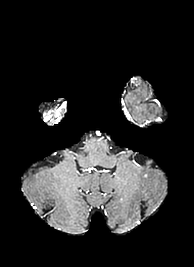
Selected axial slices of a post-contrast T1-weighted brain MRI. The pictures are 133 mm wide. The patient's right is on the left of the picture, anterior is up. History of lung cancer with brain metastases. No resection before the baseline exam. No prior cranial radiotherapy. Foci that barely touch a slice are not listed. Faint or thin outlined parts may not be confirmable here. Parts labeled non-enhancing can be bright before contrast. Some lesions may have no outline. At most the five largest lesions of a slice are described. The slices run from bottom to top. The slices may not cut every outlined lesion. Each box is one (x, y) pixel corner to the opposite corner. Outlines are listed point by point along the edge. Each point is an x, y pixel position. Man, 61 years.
Slice 1: Enhancing metastasis in the left cerebellar hemisphere, 2 mm, box (120, 198) to (123, 201); enhancing nodule in the left cerebellar hemisphere, 4 mm, box (144, 174) to (148, 179).
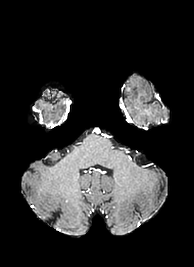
Slice 2: Metastasis in the right cerebellar hemisphere, 3 mm, box (65, 199) to (68, 203); metastasis in the left temporal lobe, 3 mm, box (127, 88) to (130, 92).
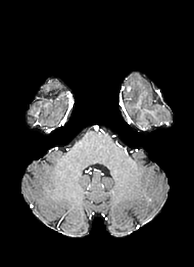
Slice 3: Enhancing metastasis in the left temporal lobe, 5 mm, box (127, 87) to (132, 92); enhancing nodule in the left cerebellar hemisphere, 2 mm, box (149, 199) to (151, 201).
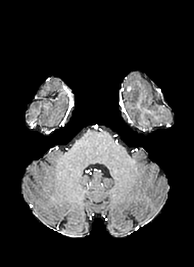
Slice 4: Enhancing nodule in the left temporal lobe, 5 mm, box (127, 86) to (132, 92).
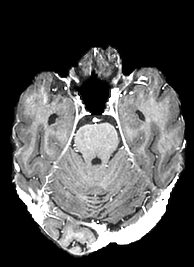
Slice 5: No metastasis is outlined at this level.
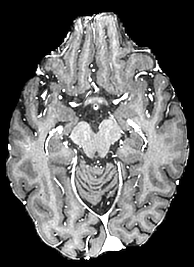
Slice 6: No lesion marked on this slice.
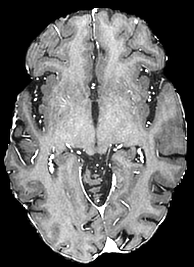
Slice 7: Enhancing metastasis in the left frontal lobe, 4 mm, box (134, 19) to (138, 24).
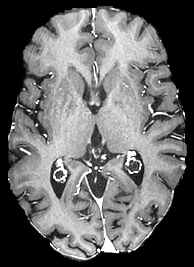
Slice 8: Enhancing lesion at the surface of the left temporal lobe, 4 mm, box (181, 165) to (186, 170).
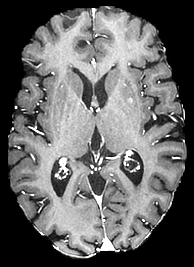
Slice 9: Enhancing nodule in the left deep gray matter, 5 × 4 mm, outline 130,97 133,98 133,103 128,104 128,99.
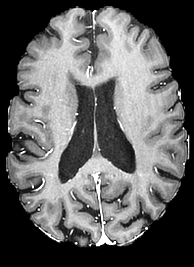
Slice 10: No metastasis is outlined at this level.
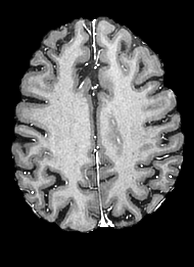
Slice 11: Metastasis in the left frontal lobe, 4 mm, box (169, 92) to (172, 98).
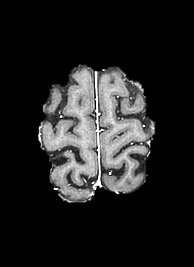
Slice 12: No lesion marked on this slice.
{"metastases on these slices": 9, "largest by volume": "5 mm in the left temporal lobe"}